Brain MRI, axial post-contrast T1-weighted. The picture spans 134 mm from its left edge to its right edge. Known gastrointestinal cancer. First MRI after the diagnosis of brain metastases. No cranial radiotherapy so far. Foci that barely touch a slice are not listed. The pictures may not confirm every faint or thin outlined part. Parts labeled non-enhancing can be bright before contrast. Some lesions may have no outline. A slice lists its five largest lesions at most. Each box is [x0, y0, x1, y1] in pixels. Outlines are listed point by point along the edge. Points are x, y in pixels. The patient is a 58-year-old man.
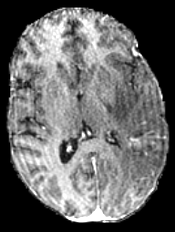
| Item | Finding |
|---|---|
| Cavity | in the left temporal lobe, 30 × 15 mm; box [130, 132, 169, 151] |
| Lesion 1 | enhancing tissue at the cavity margin in the left temporal lobe, 21 × 10 mm in two parts; parts at box [126, 137, 137, 149] and box [138, 143, 146, 148] |
| Lesion 2 | enhancing tissue at the cavity margin in the left temporal lobe, 9 × 3 mm; outline 151,130 155,130 155,132 153,132 152,134 150,132 148,132 147,134 144,135 144,132 150,131 |
| Lesion 3 | enhancing tissue at the cavity margin in the left temporoparietal region, 3 mm; box [144, 151, 148, 153] |